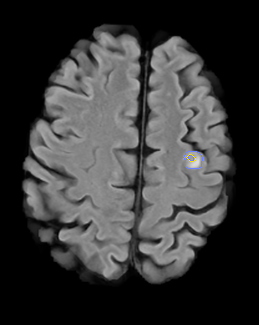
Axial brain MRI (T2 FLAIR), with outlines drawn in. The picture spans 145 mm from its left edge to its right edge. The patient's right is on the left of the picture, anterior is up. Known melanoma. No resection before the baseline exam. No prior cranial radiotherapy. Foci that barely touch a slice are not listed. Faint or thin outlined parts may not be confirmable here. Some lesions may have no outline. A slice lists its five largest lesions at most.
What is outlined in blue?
FLAIR-bright signal (edema), covering 0.7 cm² of this slice.
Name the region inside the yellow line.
There is a lesion in the left frontal lobe, measuring 5 mm.